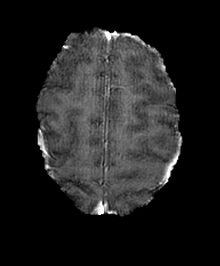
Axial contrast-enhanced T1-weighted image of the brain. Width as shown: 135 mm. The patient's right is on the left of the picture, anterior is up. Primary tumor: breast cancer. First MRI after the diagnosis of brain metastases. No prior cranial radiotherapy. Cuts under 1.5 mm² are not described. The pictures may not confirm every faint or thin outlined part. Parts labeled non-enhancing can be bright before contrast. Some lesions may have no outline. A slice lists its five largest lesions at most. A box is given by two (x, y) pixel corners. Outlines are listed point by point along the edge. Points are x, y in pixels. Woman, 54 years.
Three lesions are outlined on this slice. Over the right cerebral hemisphere there is a plaque-like enhancing deposit, 29 mm from end to end in two parts. In the picture: parts at outline (38, 133) (41, 135) (42, 141) (46, 152) (45, 154) (48, 166) (47, 169) (44, 168) (44, 161) (45, 160) (42, 156) (42, 152) (38, 146) and box (50, 175)-(53, 179). A sheet-like enhancing lesion, 49 mm from end to end in four parts, lies over the left frontal region. Location in the picture: largest parts at outline (123, 33) (130, 33) (132, 35) (137, 35) (145, 44) (139, 42) (138, 40) (132, 39) (130, 37) (123, 35) and outline (146, 44) (149, 44) (152, 48) (155, 48) (156, 49) (157, 49) (157, 50) (158, 52) (152, 50) (150, 48) (147, 48) (146, 47) and box (160, 59)-(167, 73). A sheet-like enhancing lesion over the left cerebral hemisphere measures 33 mm long and up to 3 mm thick. Location in the picture: outline (179, 135) (182, 136) (181, 153) (174, 166) (174, 169) (170, 172) (168, 182) (162, 186) (164, 175) (167, 172) (168, 167) (176, 158).